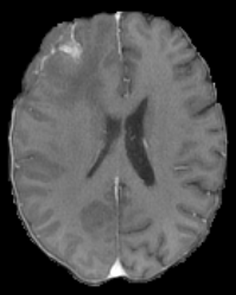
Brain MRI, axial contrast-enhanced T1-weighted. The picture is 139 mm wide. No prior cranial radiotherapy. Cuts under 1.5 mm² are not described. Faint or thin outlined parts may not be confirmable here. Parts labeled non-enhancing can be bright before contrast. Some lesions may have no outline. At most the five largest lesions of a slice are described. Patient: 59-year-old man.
{"cavity": "in the right frontal lobe, 17 × 15 mm"}